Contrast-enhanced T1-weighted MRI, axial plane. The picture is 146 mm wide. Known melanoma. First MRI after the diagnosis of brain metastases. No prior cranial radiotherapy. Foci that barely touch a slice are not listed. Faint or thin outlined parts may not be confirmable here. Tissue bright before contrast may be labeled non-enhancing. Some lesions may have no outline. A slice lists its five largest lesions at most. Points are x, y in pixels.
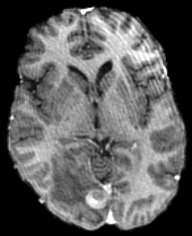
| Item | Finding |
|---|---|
| Lesion 1 | metastatic lesion near the tentorium on the right, 18 × 17 mm; (96, 198) |